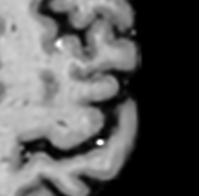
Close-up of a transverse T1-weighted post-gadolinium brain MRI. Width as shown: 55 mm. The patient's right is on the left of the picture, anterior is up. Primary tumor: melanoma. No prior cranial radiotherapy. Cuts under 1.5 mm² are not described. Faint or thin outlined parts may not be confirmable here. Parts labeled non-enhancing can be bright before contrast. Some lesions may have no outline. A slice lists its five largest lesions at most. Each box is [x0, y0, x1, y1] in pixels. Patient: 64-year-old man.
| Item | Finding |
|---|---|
| Lesion 1 | metastasis in the left frontal lobe, 3 mm; box [53, 40, 63, 49] |